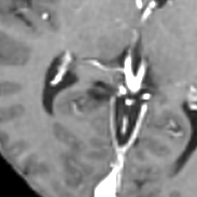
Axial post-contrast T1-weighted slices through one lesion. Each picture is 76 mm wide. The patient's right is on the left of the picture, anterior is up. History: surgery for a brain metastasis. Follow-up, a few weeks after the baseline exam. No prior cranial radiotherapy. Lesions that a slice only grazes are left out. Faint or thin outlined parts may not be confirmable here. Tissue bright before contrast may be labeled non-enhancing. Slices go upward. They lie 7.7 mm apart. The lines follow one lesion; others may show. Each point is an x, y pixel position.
Slice 1: the lesion has no outline here.
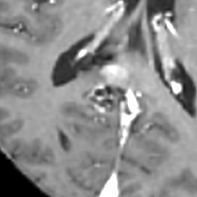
Slice 2: 22 mm long and up to 7 mm thick, (111, 72).
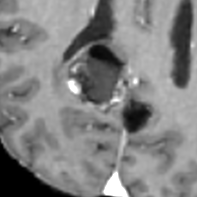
Slice 3: 24 × 20 mm in two parts, parts at (86, 106) and (78, 66).
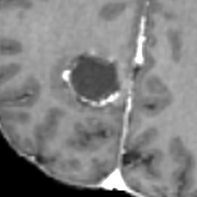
Slice 4: 24 × 21 mm in two parts, faint, parts at (113, 98) and (96, 54).
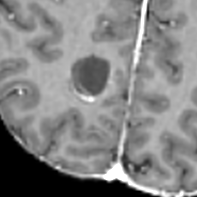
Slice 5: 18 mm long and up to 3 mm thick, faint, (107, 90).
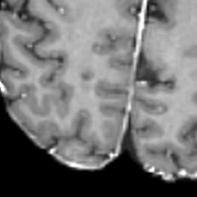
Slice 6: the lesion has no outline here.
The images show enhancing tissue at the cavity margin in the right cerebral hemisphere. It extends over 24 mm in the axial plane and 37 mm in height; volume 3.1 mL.